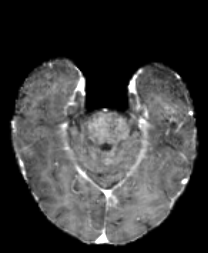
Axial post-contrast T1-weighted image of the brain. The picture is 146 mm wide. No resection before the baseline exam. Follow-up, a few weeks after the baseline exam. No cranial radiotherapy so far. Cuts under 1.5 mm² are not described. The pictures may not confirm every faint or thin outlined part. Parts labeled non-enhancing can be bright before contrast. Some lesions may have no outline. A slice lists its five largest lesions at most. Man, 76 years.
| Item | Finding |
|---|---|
| Lesion 1 | enhancing lesion near the tentorium on the left, 11 × 9 mm, with a part labeled non-enhancing |